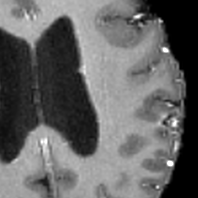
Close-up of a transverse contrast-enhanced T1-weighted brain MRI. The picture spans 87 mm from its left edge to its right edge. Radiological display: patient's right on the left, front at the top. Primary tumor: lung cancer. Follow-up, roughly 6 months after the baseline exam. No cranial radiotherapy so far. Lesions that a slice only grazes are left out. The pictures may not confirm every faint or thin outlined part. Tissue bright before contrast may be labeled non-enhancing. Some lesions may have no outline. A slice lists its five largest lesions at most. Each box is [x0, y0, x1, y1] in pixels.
Findings: An enhancing nodule, 5 × 4 mm, lies in the left parietal lobe. Position: box [170, 117, 179, 129].
Impression: Enhancing nodule in the left parietal lobe.